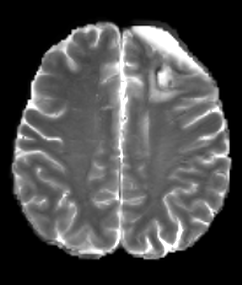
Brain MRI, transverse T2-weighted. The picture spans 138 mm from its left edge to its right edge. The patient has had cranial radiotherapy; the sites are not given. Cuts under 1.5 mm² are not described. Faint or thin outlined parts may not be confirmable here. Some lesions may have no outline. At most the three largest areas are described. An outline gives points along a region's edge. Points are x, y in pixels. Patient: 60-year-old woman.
Bright signal of 22 × 17 mm borders the surgical cavity in the left frontal lobe. Extent of the bright signal: outline (152, 68) (155, 73) (160, 74) (161, 81) (167, 87) (177, 90) (177, 94) (168, 102) (151, 103) (148, 101) (148, 72).